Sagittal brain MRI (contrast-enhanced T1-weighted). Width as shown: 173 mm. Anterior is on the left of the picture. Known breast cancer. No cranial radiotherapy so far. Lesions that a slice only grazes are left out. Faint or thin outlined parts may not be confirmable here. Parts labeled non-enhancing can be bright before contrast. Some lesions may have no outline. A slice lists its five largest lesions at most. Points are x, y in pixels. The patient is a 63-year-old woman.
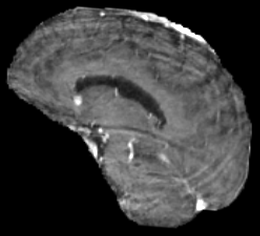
- There is an enhancing lesion in the left cerebral hemisphere, measuring 9 × 7 mm. In the picture: (77, 99).